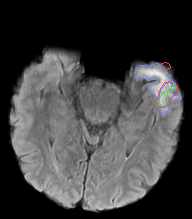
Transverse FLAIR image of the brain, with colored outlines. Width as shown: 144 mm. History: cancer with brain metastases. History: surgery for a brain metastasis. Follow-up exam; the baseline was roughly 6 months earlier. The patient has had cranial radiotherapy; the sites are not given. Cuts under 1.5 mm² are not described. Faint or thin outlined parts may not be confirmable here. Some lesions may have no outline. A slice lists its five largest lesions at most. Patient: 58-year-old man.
Red: tumor; green: non-enhancing core; blue: edema.
Findings: There is outlined tumor tissue in the left temporal lobe, measuring 33 × 15 mm in two parts. Bright T2/FLAIR signal (edema or treatment change) of 32 × 25 mm is outlined beside it.